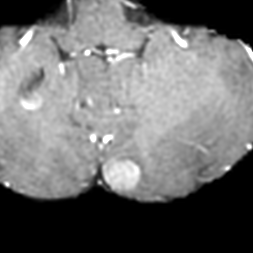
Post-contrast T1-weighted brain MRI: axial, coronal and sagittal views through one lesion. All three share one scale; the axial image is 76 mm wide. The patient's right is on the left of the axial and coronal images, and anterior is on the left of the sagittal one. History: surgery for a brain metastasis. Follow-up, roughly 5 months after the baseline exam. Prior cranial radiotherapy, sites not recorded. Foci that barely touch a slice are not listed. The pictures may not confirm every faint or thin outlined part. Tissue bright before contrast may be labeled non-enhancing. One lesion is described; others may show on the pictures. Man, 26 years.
Axial: 12 × 11 mm.
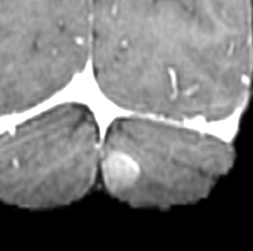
Coronal: 14 × 12 mm.
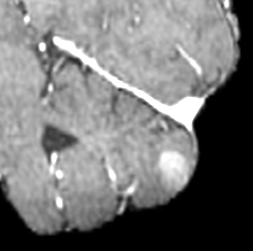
Sagittal: 14 × 10 mm.
- The images show an enhancing lesion in the left medial cerebellum.
- Overall size: 12 × 11 mm axially, 13 mm craniocaudally; volume 0.75 mL.